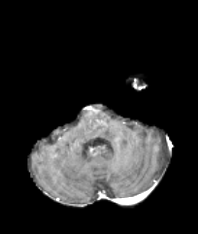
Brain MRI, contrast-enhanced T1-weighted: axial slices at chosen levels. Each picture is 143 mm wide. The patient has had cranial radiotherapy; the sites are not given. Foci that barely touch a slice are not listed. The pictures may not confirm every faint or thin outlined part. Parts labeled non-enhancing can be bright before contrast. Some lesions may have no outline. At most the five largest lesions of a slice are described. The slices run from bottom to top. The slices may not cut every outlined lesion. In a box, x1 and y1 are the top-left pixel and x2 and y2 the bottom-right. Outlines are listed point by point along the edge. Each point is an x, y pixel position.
Slice 1: Enhancing nodule in the cerebellum near the midline, 7 × 5 mm, outline 89,148 95,149 95,151 97,152 97,154 96,155 90,155 90,150.
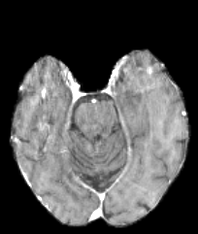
Slice 2: No lesion marked on this slice.
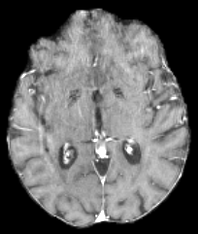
Slice 3: No metastasis recorded here.
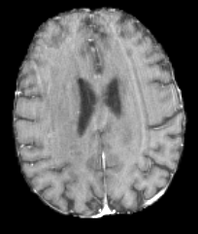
Slice 4: No metastasis recorded here.
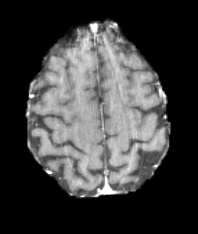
Slice 5: No metastasis recorded here.
{"metastasis": "single, 7 × 5 mm in the cerebellum near the midline, 0.08 mL"}